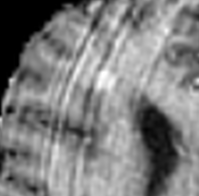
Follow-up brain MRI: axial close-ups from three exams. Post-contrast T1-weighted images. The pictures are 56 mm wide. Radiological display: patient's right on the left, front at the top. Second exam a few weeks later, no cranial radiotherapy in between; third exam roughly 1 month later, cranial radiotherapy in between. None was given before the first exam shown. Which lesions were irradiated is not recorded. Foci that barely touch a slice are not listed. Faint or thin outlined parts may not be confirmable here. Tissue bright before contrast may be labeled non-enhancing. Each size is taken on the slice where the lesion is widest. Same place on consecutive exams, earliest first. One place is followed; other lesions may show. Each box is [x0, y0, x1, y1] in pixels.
First exam: 7 × 6 mm, 0.10 mL, box [98, 68, 116, 91].
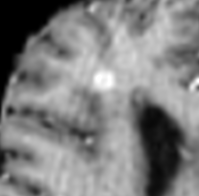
Second exam: 8 × 6 mm, 0.14 mL, box [93, 71, 116, 93].
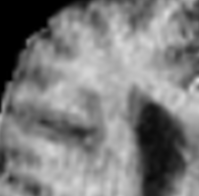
Third exam: no lesion outlined at this place.
Target: a metastasis in the right frontal lobe. On the second exam, it measures 8 mm, previously 7 mm (volume 0.10 to 0.14 mL). On the third exam, it is no longer outlined (previously 8 mm).